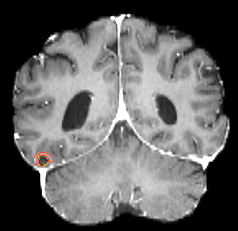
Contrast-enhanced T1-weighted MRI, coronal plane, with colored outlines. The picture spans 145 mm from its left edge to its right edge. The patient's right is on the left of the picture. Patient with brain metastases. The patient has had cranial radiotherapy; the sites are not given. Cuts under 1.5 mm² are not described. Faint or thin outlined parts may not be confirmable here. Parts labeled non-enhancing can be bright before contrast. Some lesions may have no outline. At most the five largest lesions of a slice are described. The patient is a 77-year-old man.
Red: tumor; orange: surgical cavity.
- Postoperative cavity in the right temporal lobe, 8 × 8 mm.
- Enhancing tissue at the cavity margin, 12 × 7 mm in two parts, lies in the right temporal lobe. It barely stands out from the surrounding brain here.